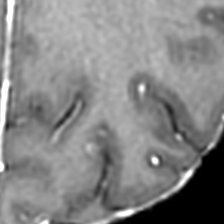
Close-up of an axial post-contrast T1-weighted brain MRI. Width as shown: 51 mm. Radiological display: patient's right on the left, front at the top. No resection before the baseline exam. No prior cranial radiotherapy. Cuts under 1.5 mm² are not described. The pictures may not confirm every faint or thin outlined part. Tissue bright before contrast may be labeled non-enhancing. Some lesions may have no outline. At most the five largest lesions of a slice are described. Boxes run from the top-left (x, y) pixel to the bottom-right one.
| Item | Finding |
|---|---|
| Lesion 1 | faint lesion in the left parieto-occipital region, 3 mm; box (88, 143) to (100, 153) |